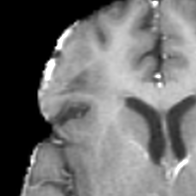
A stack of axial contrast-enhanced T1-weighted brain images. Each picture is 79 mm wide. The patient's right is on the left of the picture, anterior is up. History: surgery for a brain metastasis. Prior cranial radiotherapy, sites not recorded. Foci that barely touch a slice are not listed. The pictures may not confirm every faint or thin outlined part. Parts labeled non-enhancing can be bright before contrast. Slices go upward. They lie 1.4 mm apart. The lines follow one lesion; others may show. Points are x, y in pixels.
Slice 1: the lesion has no outline here.
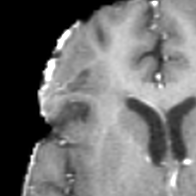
Slice 2: 9 × 7 mm, faint, (57, 97).
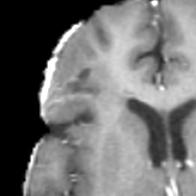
Slice 3: 16 mm long and up to 4 mm thick, faint, (56, 97).
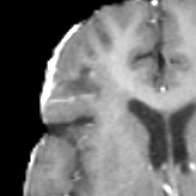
Slice 4: 19 mm long and up to 4 mm thick, faint, (60, 100).
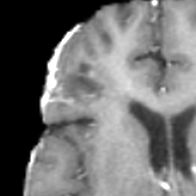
Slice 5: 19 × 11 mm in two parts, faint, parts at (65, 100) and (94, 94).
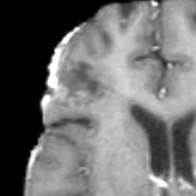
Slice 6: 15 mm long and up to 5 mm thick, faint, (64, 94).
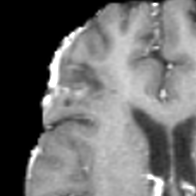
Slice 7: 15 mm long and up to 4 mm thick, faint, (67, 93).
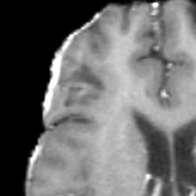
Slice 8: 15 × 7 mm in two parts, faint, parts at (57, 87) and (84, 88).
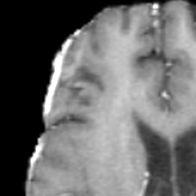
Slice 9: the lesion has no outline here.
{"lesion": "enhancing tissue at the cavity margin in the right frontal lobe", "size": "19 mm in the axial plane and 10 mm in height, 0.40 mL"}